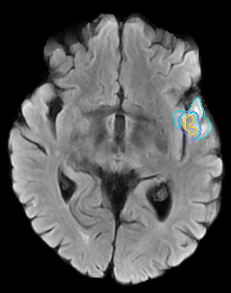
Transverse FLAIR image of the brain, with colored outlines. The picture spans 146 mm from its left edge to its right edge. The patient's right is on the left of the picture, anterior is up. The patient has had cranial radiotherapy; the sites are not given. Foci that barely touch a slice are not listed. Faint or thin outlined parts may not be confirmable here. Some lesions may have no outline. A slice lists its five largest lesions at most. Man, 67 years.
Blue: tumor; yellow: non-enhancing core; cyan: edema.
- There is outlined tumor tissue in the left temporo-insular region, measuring 19 × 13 mm. Bright T2/FLAIR signal (edema or treatment change) of 26 × 13 mm is outlined beside it.